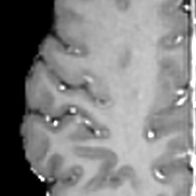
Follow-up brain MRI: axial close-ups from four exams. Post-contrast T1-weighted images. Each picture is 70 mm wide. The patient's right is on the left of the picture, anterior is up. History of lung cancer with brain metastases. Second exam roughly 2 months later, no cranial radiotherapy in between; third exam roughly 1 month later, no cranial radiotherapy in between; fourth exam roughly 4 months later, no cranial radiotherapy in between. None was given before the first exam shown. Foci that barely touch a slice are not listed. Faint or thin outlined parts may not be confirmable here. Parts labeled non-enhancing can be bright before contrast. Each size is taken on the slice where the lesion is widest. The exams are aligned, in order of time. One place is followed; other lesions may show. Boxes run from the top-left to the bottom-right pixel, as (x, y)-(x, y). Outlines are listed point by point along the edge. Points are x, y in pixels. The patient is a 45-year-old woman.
First exam: 4 mm, 0.02 mL, faint, box (76, 115)-(84, 123).
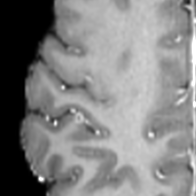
Second exam: 6 × 5 mm, 0.05 mL, faint, outline (77, 111) (84, 112) (84, 115) (88, 118) (87, 123) (72, 122) (72, 116).
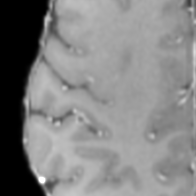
Third exam: 5 × 4 mm, 0.05 mL, faint, outline (79, 111) (86, 112) (86, 122) (83, 125) (76, 123) (76, 115).
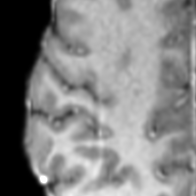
Fourth exam: no lesion outlined at this place.
{"lesion": "metastasis in the right parietal lobe", "second exam": "increased from 4 to 6 mm (volume 0.02 to 0.05 mL)", "third exam": "measures 5 mm, previously 6 mm (volume 0.05 to 0.05 mL)", "fourth exam": "is not outlined any more (5 mm before)"}